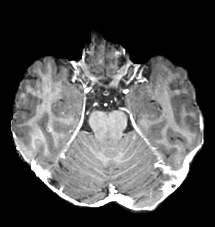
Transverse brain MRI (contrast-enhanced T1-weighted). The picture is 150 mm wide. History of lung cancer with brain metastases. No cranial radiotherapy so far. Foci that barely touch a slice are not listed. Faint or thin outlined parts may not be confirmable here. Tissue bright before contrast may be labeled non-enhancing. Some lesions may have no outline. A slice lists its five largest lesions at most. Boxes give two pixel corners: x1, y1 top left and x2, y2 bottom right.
Findings: Two lesions are outlined on this slice. An enhancing lesion in the right temporal lobe measures 4 mm. Location in the picture: box x1=20 y1=93 x2=25 y2=98. An enhancing lesion in the right temporal lobe measures 5 × 4 mm. Position: box x1=45 y1=127 x2=52 y2=132.
Impression: Multiple brain metastases.